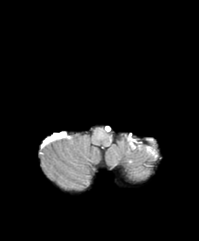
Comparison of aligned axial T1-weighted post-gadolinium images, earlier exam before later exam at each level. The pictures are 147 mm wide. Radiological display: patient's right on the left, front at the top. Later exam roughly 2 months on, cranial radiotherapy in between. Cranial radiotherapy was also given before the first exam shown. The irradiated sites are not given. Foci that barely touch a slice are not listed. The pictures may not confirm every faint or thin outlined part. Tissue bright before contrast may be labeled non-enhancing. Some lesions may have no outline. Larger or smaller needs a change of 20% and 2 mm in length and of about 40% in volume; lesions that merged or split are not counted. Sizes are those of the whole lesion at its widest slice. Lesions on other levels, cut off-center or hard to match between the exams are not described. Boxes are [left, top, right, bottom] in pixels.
Level 1, earlier: lesion in the left cerebellar hemisphere, 4 mm, box [129, 160, 133, 164].
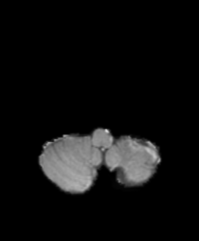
Level 1, later: the lesion in the left cerebellar hemisphere is no longer outlined (previously 4 mm).
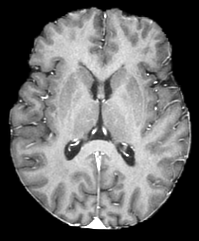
Level 2, earlier: lesion in the left frontal lobe, 7 mm, faint, parts at box [121, 16, 125, 19] and box [126, 17, 131, 20].
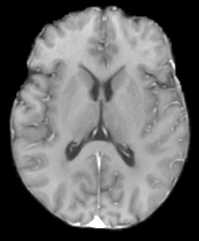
Level 2, later: the lesion in the left frontal lobe has no outline now; it measured 7 mm.
Among the lesions described: two no longer outlined.